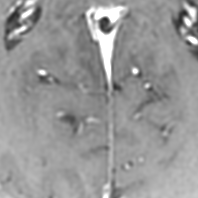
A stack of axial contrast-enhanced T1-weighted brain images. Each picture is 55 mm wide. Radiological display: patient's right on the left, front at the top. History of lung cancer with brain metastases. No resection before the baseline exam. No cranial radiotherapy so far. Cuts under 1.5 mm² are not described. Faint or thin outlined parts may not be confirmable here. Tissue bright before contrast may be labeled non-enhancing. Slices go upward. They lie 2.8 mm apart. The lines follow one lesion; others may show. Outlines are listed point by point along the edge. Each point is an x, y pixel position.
Slice 1: the lesion has no outline here.
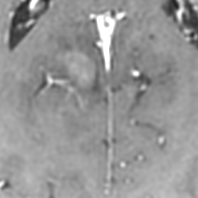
Slice 2: 11 × 8 mm, faint, outline 67,51 81,52 93,63 95,73 90,85 76,83 65,72 62,57.
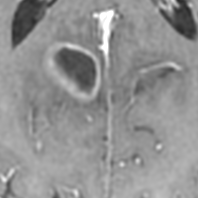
Slice 3: 19 × 14 mm, with a non-enhancing core, outline 64,39 103,59 103,88 86,104 43,71 43,52.
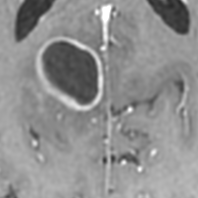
Slice 4: 24 × 19 mm, with a non-enhancing core, outline 51,36 74,36 99,51 104,97 97,109 76,114 40,89 33,57.
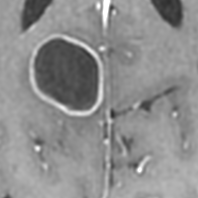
Slice 5: 26 × 21 mm, with a non-enhancing core, outline 48,30 99,50 108,78 93,117 64,117 33,97 25,56.
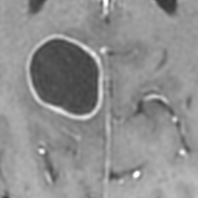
Slice 6: 28 × 22 mm, with a non-enhancing core, outline 46,31 66,31 99,51 109,80 92,122 51,114 27,91 26,51.
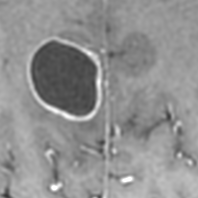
Slice 7: 27 × 22 mm, with a non-enhancing core, outline 55,32 99,50 104,102 93,122 64,122 26,89 26,51.
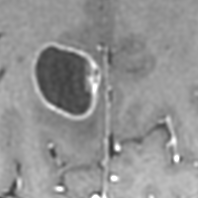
Slice 8: 25 × 20 mm, with a non-enhancing core, outline 45,39 77,44 99,61 102,101 87,122 66,122 33,96 26,63.
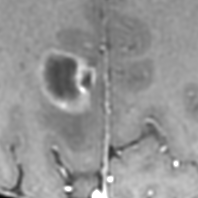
Slice 9: 21 × 17 mm, with a non-enhancing core, outline 48,45 77,50 98,71 93,105 79,116 46,103 35,85 32,71.
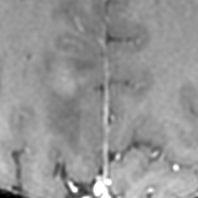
Slice 10: 10 × 7 mm, faint, outline 61,59 73,69 75,92 70,96 63,95 52,86 52,74.
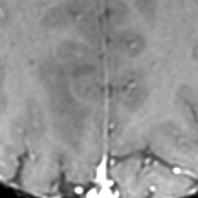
Slice 11: the lesion has no outline here.
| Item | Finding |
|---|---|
| Lesion | centrally non-enhancing metastasis in the right parietal lobe |
| Size | 28 × 22 mm axial, 24 mm high, 6.8 mL |
| Non-enhancing core | 54% |